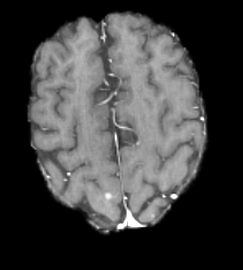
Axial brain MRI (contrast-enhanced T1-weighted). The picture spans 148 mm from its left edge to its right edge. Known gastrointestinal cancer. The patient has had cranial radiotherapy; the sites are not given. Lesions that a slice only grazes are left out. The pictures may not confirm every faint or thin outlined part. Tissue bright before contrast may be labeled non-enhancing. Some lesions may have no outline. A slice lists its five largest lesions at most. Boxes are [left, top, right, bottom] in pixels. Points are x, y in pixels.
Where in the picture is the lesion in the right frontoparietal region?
Box [105, 192, 112, 200].
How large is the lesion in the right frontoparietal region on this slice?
About 5 × 5 mm.
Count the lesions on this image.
Two: 5 × 5 mm in the right frontoparietal region and 3 mm in the left frontoparietal region.